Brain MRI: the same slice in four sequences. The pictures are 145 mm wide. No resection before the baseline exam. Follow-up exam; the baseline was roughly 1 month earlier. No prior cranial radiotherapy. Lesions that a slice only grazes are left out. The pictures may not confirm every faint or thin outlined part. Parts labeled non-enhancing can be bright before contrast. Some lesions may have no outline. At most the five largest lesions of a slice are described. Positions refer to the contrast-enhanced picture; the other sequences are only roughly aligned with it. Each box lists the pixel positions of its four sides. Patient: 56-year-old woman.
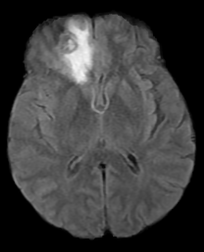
T2 FLAIR image.
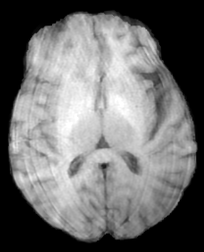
Pre-contrast T1-weighted image.
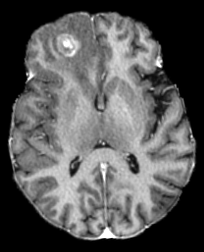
Contrast-enhanced T1-weighted image.
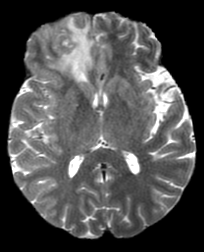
T2-weighted image.
An enhancing lesion, 20 × 17 mm, lies in the right frontal lobe. It is partly non-enhancing. Surrounding edema measures 47 × 33 mm on this slice. Location in the picture: box left=56, top=33, right=82, bottom=57.